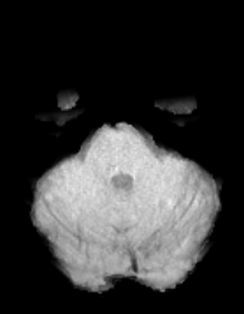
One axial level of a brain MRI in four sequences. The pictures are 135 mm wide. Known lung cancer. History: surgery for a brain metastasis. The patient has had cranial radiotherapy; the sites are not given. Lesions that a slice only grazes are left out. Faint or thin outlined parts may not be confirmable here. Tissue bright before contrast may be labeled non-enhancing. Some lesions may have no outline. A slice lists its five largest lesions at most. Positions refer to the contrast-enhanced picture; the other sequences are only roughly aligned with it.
Pre-contrast T1-weighted image.
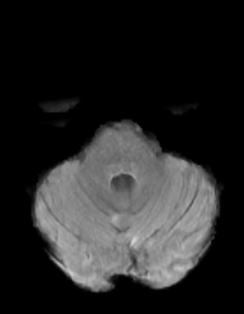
T2 FLAIR image.
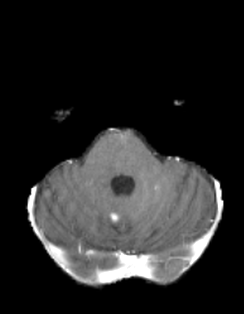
Post-contrast T1-weighted image.
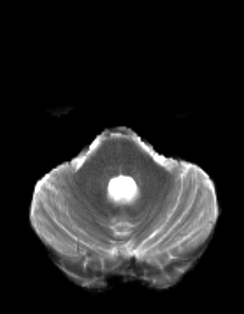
T2-weighted image.
In the right medial cerebellum there is a metastasis, 8 × 6 mm.